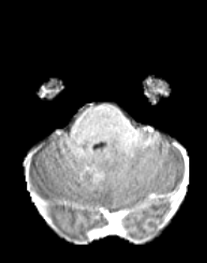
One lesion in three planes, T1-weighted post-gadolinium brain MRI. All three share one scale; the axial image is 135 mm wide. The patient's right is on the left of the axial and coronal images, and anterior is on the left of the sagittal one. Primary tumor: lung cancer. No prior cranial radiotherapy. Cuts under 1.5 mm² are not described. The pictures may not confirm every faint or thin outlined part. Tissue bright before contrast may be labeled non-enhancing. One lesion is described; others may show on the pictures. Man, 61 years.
Axial: 19 × 15 mm, faint.
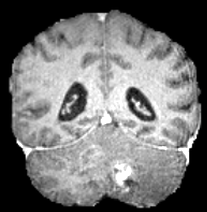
Coronal: 20 × 14 mm, faint.
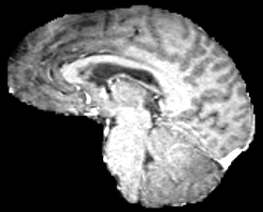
Sagittal: 18 × 13 mm.
There is an enhancing lesion in the right cerebellar hemisphere. Overall size: 19 × 15 mm axially, 14 mm craniocaudally; volume 1.6 mL. The non-enhancing core makes up 26% of its volume.